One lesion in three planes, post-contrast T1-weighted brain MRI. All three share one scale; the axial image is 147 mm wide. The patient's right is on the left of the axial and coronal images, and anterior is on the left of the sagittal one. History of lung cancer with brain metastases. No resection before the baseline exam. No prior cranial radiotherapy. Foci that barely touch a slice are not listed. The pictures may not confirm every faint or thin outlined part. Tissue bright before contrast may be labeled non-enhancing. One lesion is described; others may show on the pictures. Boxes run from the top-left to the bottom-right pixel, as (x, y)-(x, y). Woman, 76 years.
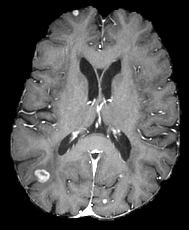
Axial: 6 × 6 mm, box (72, 10)-(78, 16).
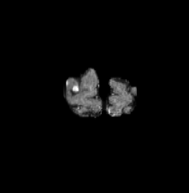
Coronal: 6 × 5 mm, box (72, 86)-(78, 92).
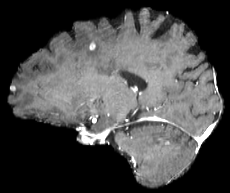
Sagittal: 6 × 5 mm, box (10, 86)-(16, 92).
There is an enhancing nodule in the right frontal lobe. It measures 6 × 6 mm in the axial plane and 5 mm in total height, with a volume of 0.07 mL.